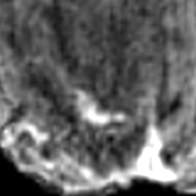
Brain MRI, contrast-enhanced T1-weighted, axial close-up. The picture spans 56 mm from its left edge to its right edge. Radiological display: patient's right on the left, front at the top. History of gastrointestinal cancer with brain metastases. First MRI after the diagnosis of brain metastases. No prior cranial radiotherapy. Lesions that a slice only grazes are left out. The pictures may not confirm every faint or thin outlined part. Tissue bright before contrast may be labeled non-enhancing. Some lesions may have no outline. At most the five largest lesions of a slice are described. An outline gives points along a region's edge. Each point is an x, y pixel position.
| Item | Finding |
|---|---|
| Cavity | in the right frontoparietal region, 17 × 9 mm; outline 87,108 93,109 93,117 97,122 104,125 117,120 123,125 129,125 135,131 135,137 120,138 115,133 111,138 89,140 78,124 78,114 |
| Lesion 1 | enhancing tissue at the cavity margin in the right frontoparietal region, 17 mm long and up to 4 mm thick; outline 82,90 95,100 96,106 102,112 112,115 122,113 128,119 122,123 112,121 101,125 94,121 90,108 79,113 74,108 73,100 78,96 75,91 |